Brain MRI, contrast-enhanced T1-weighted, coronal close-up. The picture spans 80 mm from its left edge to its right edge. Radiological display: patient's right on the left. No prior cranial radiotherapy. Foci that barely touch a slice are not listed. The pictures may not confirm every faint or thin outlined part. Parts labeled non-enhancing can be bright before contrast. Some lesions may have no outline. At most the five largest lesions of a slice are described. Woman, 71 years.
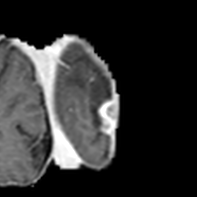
{"lesion 1": "enhancing lesion in the left parieto-occipital region, 56 × 16 mm in two parts"}